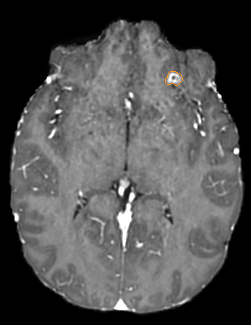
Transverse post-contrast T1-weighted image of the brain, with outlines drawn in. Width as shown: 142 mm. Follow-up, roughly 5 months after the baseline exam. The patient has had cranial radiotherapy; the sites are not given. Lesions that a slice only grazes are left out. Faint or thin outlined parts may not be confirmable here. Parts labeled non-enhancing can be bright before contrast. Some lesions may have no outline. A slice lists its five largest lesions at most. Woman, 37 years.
Orange: tumor.
{"lesion 1": "metastasis in the left frontal lobe, 10 × 8 mm"}